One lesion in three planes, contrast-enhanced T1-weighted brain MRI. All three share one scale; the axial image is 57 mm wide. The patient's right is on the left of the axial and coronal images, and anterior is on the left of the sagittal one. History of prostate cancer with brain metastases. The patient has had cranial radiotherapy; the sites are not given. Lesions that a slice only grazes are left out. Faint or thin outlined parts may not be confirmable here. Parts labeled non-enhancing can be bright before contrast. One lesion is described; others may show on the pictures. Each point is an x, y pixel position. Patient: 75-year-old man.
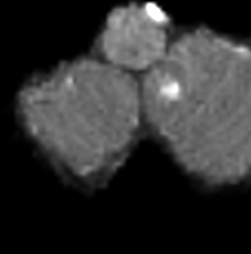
Axial: 6 × 5 mm, (171, 88).
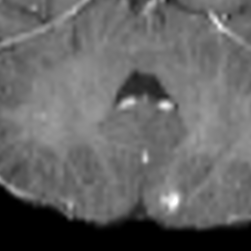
Coronal: 6 × 5 mm, (171, 206).
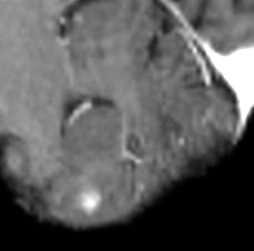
Sagittal: 6 × 5 mm, (88, 206).
- There is an enhancing metastasis in the left medial cerebellum.
- Overall size: 6 × 5 mm axially, 5 mm craniocaudally; volume 0.06 mL.